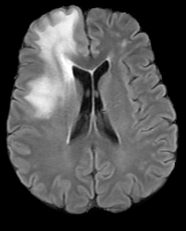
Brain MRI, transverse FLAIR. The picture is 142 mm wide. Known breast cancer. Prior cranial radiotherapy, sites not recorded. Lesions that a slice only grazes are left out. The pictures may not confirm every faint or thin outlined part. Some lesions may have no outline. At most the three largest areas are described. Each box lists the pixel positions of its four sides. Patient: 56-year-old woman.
- An area of bright signal 89 × 44 mm across, edema or treatment change, touches no outlined lesion on this slice. Extent of the bright signal: box left=25, top=9, right=80, bottom=119.